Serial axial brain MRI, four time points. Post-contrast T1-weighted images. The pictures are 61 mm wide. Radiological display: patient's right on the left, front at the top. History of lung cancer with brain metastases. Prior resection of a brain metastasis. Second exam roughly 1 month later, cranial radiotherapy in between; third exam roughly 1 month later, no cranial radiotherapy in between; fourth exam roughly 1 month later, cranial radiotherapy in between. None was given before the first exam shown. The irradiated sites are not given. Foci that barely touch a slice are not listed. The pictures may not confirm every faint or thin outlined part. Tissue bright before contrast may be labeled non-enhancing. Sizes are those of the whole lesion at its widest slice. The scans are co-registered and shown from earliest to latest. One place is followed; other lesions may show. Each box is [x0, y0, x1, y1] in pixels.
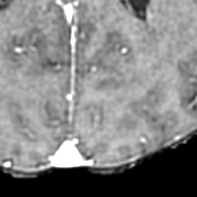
First exam: no lesion outlined at this place.
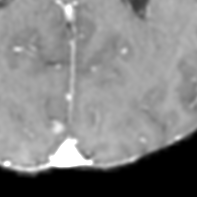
Second exam: 5 × 4 mm, 0.04 mL, box [49, 123, 65, 135].
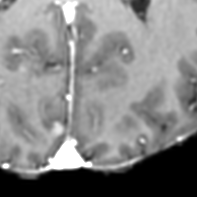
Third exam: 6 × 5 mm, 0.07 mL, box [51, 123, 65, 139].
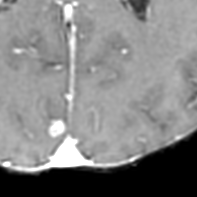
Fourth exam: 7 × 6 mm, 0.11 mL, box [49, 119, 67, 137].
The images follow a metastasis in the paramedian occipital region. On the second exam, it has newly appeared (5 mm). On the third exam, it measures 6 mm against 5 mm before (volume 0.04 to 0.07 mL). On the fourth exam, it measures 7 mm against 6 mm before (volume 0.07 to 0.11 mL).